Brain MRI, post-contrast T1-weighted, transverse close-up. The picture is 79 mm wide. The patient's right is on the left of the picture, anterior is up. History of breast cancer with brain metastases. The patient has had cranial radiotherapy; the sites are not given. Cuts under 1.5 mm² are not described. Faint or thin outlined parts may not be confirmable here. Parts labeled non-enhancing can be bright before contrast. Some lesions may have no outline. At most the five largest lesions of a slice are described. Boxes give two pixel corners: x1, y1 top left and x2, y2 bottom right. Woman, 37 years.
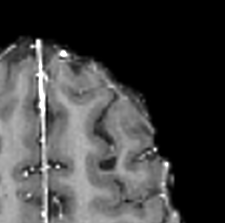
There is a surgical cavity in the left frontal lobe, 7 × 5 mm on this slice. Position: box x1=96 y1=155 x2=116 y2=170.